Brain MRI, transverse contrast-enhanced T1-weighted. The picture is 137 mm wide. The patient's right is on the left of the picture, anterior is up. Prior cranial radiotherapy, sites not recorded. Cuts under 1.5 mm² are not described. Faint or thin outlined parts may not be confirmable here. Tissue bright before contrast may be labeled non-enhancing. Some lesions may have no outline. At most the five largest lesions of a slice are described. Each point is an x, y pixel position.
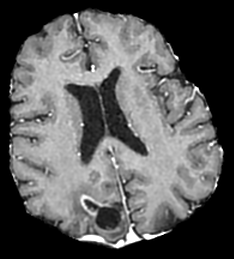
- Postoperative cavity in the right parieto-occipital region, 27 × 20 mm. Position: (107, 217).
- Enhancement along the surgical cavity, 15 × 11 mm in two parts, lies in the right parieto-occipital region. In the picture: parts at (83, 197) and (99, 204).